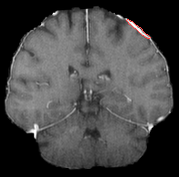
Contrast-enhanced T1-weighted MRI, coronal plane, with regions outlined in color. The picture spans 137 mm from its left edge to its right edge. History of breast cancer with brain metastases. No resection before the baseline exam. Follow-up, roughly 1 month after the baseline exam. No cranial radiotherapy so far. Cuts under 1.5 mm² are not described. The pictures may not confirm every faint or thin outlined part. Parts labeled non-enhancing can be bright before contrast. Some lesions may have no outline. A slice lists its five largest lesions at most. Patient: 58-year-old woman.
Red: tumor.
A sheet-like enhancing lesion, 22 mm long and up to 3 mm thick, lies over the left frontoparietal region.